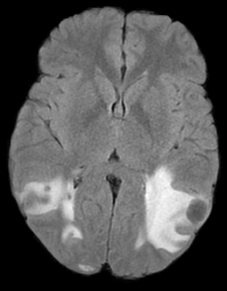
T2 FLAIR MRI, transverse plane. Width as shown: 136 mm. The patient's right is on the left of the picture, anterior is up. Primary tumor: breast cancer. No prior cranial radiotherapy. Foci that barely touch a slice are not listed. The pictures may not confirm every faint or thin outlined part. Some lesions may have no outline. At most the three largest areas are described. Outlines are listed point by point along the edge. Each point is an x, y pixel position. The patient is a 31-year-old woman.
{"edema 1": "53 × 49 mm in the left temporoparietal region; outline (161, 165) (171, 170) (174, 176) (172, 183) (177, 189) (188, 193) (201, 193) (209, 200) (207, 204) (201, 200) (193, 200) (184, 209) (183, 223) (191, 233) (191, 239) (174, 253) (157, 249) (148, 240) (141, 247) (135, 247) (138, 235) (144, 230) (145, 183)", "edema 2": "36 × 30 mm in the right cerebral hemisphere; outline (56, 177) (71, 183) (75, 190) (75, 218) (70, 222) (60, 209) (49, 214) (28, 214) (27, 209) (39, 199) (32, 194) (20, 198) (29, 182) (47, 182), leaving out outline (45, 186) (48, 186) (49, 188) (51, 189) (49, 193) (44, 193) (42, 191) (42, 188) and outline (69, 193) (73, 196) (71, 202) (65, 200) (65, 195)", "edema 3": "12 × 12 mm in the right parieto-occipital region; outline (69, 223) (77, 226) (81, 231) (82, 238) (80, 240) (71, 241) (74, 238) (75, 234) (72, 230) (70, 229) (65, 232) (65, 236) (68, 240) (63, 241) (62, 238) (63, 229)"}